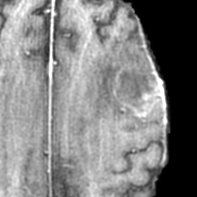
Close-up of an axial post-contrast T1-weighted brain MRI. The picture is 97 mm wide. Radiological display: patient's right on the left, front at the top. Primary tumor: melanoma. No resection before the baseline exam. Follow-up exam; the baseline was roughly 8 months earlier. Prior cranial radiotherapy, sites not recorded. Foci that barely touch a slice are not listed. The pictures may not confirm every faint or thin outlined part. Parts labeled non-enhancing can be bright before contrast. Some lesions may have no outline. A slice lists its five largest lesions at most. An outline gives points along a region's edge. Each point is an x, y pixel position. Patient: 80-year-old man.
- A thin, surface-based enhancing metastasis, 56 mm long and up to 20 mm thick, lies over the left frontal region. It enhances as a rim around a non-enhancing center. Location in the picture: outline (137, 17) (146, 38) (146, 48) (149, 50) (152, 61) (156, 65) (156, 71) (165, 89) (166, 106) (168, 109) (168, 123) (166, 126) (163, 126) (163, 106) (161, 101) (158, 107) (147, 118) (141, 119) (128, 111) (123, 111) (113, 97) (113, 79) (119, 68) (124, 65) (137, 64) (146, 68) (152, 80) (157, 84) (158, 83) (146, 56) (146, 50) (142, 47) (143, 42).